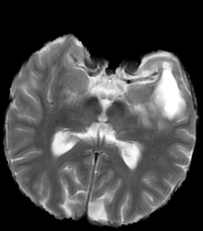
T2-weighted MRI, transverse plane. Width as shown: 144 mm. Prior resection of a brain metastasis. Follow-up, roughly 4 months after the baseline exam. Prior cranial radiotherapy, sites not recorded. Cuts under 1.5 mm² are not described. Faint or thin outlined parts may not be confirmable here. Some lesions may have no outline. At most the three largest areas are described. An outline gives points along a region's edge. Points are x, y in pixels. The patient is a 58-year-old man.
Bright signal of 52 × 30 mm, edema or treatment change, lies around the site of surgery in the left temporal lobe. Extent of the bright signal: outline 157,58 173,59 180,65 182,81 186,85 191,96 189,102 190,111 187,112 179,121 175,119 174,120 171,123 171,128 166,131 163,126 152,117 152,114 149,111 149,100 155,91 158,82 158,94 162,107 168,115 173,116 177,112 182,104 183,99 178,76 172,66 166,64 162,67 161,71 149,67 149,62.